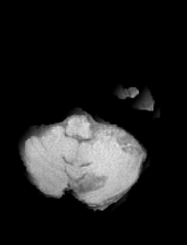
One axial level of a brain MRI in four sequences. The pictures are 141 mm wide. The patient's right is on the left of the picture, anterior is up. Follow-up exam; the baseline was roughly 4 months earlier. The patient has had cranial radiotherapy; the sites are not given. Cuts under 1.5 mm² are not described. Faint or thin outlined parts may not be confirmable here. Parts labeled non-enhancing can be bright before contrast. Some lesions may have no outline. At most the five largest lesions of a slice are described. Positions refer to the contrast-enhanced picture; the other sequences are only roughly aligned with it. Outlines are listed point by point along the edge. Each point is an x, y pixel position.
Unenhanced T1-weighted image.
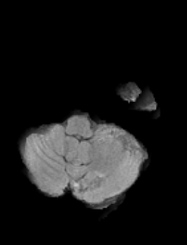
FLAIR image.
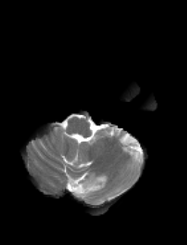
T2-weighted image.
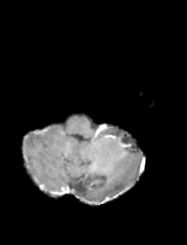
T1-weighted post-gadolinium image.
A resection cavity of 9 × 4 mm lies in the left cerebellar hemisphere. T2/FLAIR-bright signal of 5 × 3 mm, edema or treatment change, borders it. Position: parts at outline (94, 184) (96, 184) (96, 188) (90, 188) (91, 185) and outline (102, 175) (106, 176) (107, 179) (102, 180) (101, 179) (96, 179) (95, 177) (96, 176) (101, 176). In the left cerebellar hemisphere there is enhancing tissue at the cavity margin, 9 × 5 mm. It barely stands out from the surrounding brain here. No surrounding edema is seen on this slice. In the picture: outline (94, 180) (96, 180) (96, 183) (90, 187) (93, 188) (93, 190) (88, 190) (87, 186) (88, 186) (90, 183) (92, 183).